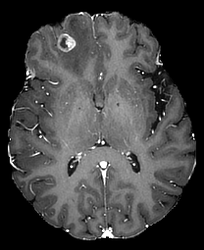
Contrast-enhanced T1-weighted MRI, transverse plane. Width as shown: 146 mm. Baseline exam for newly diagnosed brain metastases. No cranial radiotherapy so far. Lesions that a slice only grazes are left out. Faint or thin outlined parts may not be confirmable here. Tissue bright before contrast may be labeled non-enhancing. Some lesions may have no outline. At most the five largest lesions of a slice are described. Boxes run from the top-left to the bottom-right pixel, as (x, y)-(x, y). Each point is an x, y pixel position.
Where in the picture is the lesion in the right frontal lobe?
Box (57, 32)-(77, 53).
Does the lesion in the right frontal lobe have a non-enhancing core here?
Yes, a non-enhancing core is outlined in it.
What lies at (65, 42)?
A metastatic lesion, 16 × 13 mm, lies in the right frontal lobe. It has a non-enhancing center.